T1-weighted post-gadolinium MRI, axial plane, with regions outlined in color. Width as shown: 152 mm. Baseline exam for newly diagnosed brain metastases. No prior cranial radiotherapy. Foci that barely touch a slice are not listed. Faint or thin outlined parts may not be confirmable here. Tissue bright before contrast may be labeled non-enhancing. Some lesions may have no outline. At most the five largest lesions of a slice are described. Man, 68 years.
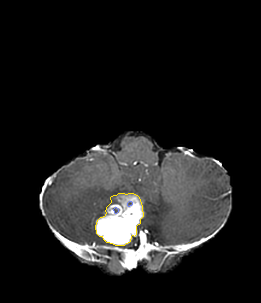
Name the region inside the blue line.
The non-enhancing core, 3 mm.
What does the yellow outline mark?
A ring-enhancing lesion, 32 × 24 mm, lies in the medial cerebellum, mostly on the right. It is partly non-enhancing.